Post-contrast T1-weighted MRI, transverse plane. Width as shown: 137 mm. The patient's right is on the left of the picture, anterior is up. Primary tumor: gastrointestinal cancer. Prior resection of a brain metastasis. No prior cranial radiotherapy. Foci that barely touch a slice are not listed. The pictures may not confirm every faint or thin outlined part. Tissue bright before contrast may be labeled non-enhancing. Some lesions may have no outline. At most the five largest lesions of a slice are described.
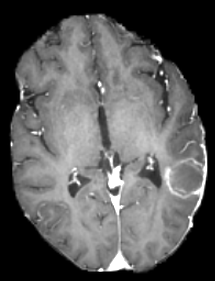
- A resection cavity of 25 × 23 mm lies in the left temporal lobe.
- Enhancing tissue at the cavity margin in the left temporal lobe measures 29 mm long and up to 4 mm thick.